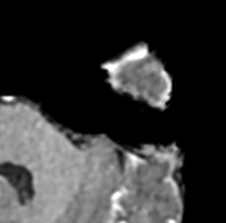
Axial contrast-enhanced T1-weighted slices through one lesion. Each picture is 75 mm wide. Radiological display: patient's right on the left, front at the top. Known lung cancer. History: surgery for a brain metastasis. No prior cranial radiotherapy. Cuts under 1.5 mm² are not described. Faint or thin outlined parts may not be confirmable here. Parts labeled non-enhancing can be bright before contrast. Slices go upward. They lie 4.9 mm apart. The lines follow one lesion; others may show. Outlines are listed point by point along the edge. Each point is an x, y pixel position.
Slice 1: the lesion has no outline here.
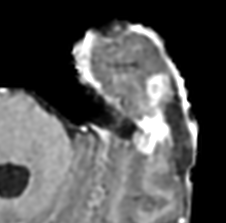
Slice 2: 29 mm long and up to 8 mm thick, outline (156, 73) (163, 73) (170, 78) (170, 93) (160, 102) (159, 110) (164, 117) (164, 122) (170, 126) (172, 142) (166, 142) (155, 151) (153, 159) (149, 159) (138, 152) (140, 139) (146, 136) (138, 123) (145, 117) (153, 117) (157, 113) (156, 109) (149, 106) (149, 99) (145, 92) (147, 79).
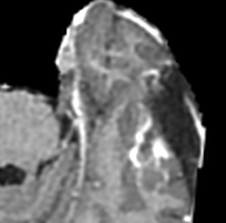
Slice 3: 40 × 15 mm in three parts, parts at outline (147, 112) (151, 114) (151, 127) (143, 138) (141, 152) (147, 156) (153, 139) (161, 134) (170, 152) (170, 158) (163, 160) (158, 170) (152, 164) (145, 172) (143, 183) (139, 186) (136, 172) (128, 159) (128, 151) (134, 145) (138, 124) (149, 119) and outline (147, 69) (159, 69) (159, 77) (152, 75) (145, 81) (147, 91) (143, 93) (140, 87) (140, 76) and outline (164, 173) (168, 175) (167, 178) (164, 178) (163, 176).
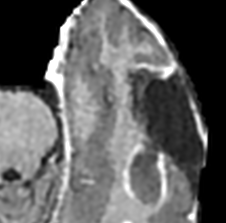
Slice 4: 48 × 21 mm in three parts, parts at outline (136, 143) (141, 143) (142, 149) (132, 159) (130, 165) (130, 183) (137, 199) (132, 201) (123, 189) (121, 171) (128, 160) (128, 153) and outline (173, 62) (174, 73) (166, 79) (162, 79) (162, 75) (157, 71) (138, 68) (142, 63) (160, 64) (168, 67) and outline (160, 153) (166, 157) (164, 164) (168, 171) (168, 196) (164, 203) (159, 202) (161, 176) (157, 162).
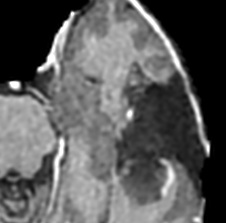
Slice 5: 17 mm long and up to 3 mm thick, outline (160, 159) (165, 159) (172, 164) (174, 168) (174, 184) (170, 187) (170, 192) (162, 205) (147, 208) (150, 203) (161, 200) (161, 188) (167, 177) (167, 167) (161, 164) (159, 162).
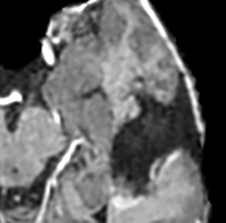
Slice 6: 27 × 12 mm in four parts, largest parts at outline (111, 187) (115, 187) (115, 193) (111, 192) and outline (118, 193) (134, 197) (152, 195) (153, 201) (118, 210) (111, 203) (112, 196) and outline (173, 153) (176, 156) (170, 165) (163, 185) (160, 187) (155, 185) (150, 189) (151, 173) (157, 174) (164, 161).
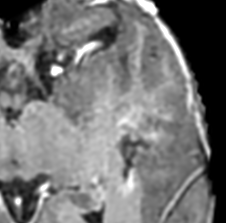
Slice 7: 8 × 4 mm, outline (130, 171) (132, 172) (132, 190) (130, 193) (124, 195) (119, 190) (119, 186) (121, 184) (126, 184) (127, 183) (128, 174).
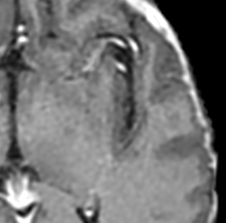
Slice 8: the lesion has no outline here.
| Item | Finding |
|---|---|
| Lesion | enhancing tissue at the cavity margin in the left temporal lobe |
| Size | 48 mm in the axial plane and 29 mm in height, 2.8 mL |